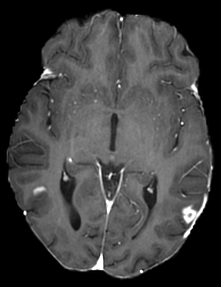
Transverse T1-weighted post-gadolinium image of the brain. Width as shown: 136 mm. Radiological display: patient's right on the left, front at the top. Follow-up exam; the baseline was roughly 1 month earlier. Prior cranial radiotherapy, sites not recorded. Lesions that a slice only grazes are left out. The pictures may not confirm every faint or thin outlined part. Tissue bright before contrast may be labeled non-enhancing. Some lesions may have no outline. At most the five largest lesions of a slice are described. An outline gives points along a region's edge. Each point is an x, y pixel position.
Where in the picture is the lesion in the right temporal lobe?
Outline (41, 186) (44, 186) (46, 188) (46, 191) (42, 192) (40, 194) (34, 196) (32, 194) (32, 191) (34, 188) (35, 187) (40, 187).
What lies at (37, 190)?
An enhancing metastasis, 9 × 5 mm, lies in the right temporal lobe.